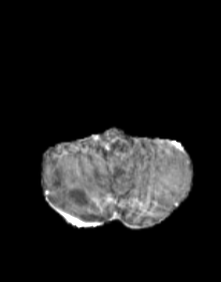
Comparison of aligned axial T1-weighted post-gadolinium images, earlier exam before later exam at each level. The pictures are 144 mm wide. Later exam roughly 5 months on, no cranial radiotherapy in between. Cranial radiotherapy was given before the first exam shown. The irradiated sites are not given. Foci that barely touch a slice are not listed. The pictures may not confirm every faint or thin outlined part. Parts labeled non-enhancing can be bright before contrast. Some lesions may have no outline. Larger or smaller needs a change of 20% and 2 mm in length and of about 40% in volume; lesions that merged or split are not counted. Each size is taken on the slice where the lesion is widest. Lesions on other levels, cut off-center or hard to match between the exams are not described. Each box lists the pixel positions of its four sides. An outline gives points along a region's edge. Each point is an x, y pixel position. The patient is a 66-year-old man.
Level 1, earlier: enhancement along the surgical cavity in the right cerebellar hemisphere, 31 mm, faint, parts at outline (84, 185) (85, 187) (89, 188) (90, 191) (93, 191) (95, 195) (99, 196) (98, 197) (101, 199) (102, 204) (102, 202) (105, 202) (105, 210) (101, 214) (90, 214) (86, 211) (78, 210) (65, 199) (65, 196) (68, 196) (68, 198) (72, 200) (73, 203) (81, 207) (86, 207) (87, 209) (87, 207) (92, 207) (93, 209) (97, 210) (98, 208) (93, 202) (90, 203) (89, 197) (81, 187) and box left=69, top=184, right=78, bottom=188.
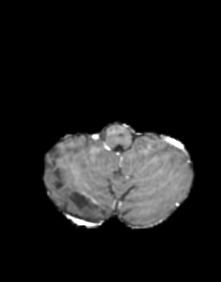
Level 1, later: the enhancing tissue at the cavity margin in the right cerebellar hemisphere has a volume of 0.54 mL, previously 1.9 mL, parts at outline (70, 190) (83, 190) (85, 193) (89, 194) (91, 198) (94, 198) (96, 201) (100, 202) (100, 205) (93, 204) (93, 203) (91, 201) (90, 201) (90, 199) (89, 198) (84, 198) (78, 191) (72, 191) (70, 192) (69, 194) (69, 191) and box left=70, top=202, right=75, bottom=207.
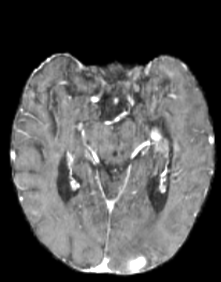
Level 2, earlier: lesion in the left parieto-occipital region, 15 mm, box left=127, top=257, right=147, bottom=275.
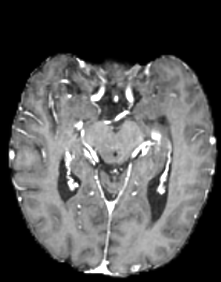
Level 2, later: the lesion in the left parieto-occipital region has shrunk from 15 to 9 mm (volume 1.1 to 0.12 mL), box left=131, top=263, right=142, bottom=273.
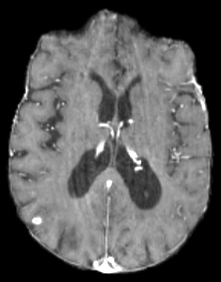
Level 3, earlier: lesion in the right parietal lobe, 8 mm, box left=32, top=217, right=43, bottom=226.
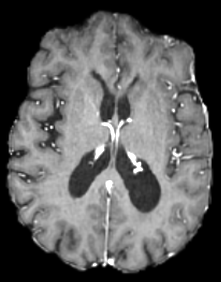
Level 3, later: the lesion in the right parietal lobe has shrunk from 8 to 3 mm, box left=33, top=220, right=38, bottom=223.
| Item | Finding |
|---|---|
| Changes | two smaller |